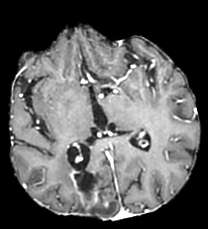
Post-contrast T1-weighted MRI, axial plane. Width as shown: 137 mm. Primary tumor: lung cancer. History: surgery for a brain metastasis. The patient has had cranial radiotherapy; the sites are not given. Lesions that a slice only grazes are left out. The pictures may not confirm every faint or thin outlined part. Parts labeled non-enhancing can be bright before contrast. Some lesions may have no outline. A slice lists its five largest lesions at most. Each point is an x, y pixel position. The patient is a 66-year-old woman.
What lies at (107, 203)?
Enhancing tissue at the cavity margin, 4 mm, lies in the right parieto-occipital region.